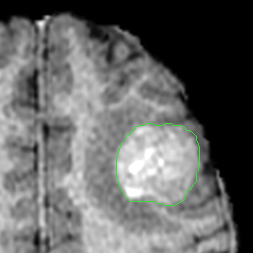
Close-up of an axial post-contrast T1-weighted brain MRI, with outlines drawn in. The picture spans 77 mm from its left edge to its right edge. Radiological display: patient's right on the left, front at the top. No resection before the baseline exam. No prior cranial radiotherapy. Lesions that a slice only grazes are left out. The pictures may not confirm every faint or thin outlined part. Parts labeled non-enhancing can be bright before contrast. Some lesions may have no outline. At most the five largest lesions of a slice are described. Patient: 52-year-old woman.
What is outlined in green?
In the left frontal lobe there is a metastasis, 28 × 26 mm.